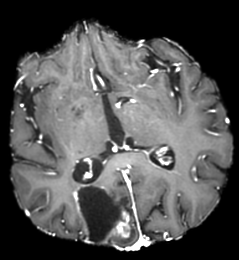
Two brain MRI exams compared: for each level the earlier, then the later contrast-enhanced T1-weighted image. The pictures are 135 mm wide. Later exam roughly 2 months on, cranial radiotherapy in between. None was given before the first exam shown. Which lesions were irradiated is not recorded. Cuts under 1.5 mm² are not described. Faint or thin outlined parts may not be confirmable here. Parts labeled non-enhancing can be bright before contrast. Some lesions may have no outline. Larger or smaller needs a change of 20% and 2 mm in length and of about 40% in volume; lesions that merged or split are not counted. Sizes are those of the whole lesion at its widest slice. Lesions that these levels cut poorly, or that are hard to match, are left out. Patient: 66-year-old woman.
Level 1, earlier: enhancing tissue at the cavity margin in the right parieto-occipital region, 41 mm.
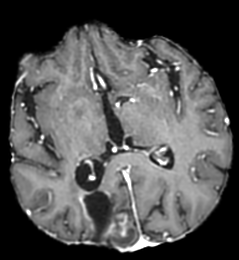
Level 1, later: the enhancement along the surgical cavity in the right parieto-occipital region has a volume of 1.9 mL, previously 1.7 mL.
Findings: Outlined metastases on the whole exam apart from tissue at the site of surgery: none earlier, none now. Their volume is 0 mL, previously 0 mL.